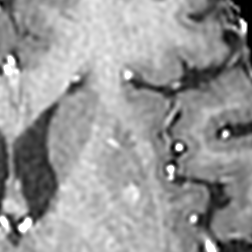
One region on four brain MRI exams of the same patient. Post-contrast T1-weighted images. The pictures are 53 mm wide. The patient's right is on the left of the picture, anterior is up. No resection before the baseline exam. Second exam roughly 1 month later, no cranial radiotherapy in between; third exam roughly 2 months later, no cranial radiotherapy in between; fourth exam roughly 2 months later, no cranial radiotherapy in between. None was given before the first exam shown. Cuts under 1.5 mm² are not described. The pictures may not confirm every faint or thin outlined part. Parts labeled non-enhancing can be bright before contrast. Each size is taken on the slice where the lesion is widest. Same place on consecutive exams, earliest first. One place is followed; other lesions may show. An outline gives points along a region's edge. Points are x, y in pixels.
First exam: 5 × 4 mm, 0.03 mL, outline 131,182 141,189 141,201 134,208 125,205 121,197.
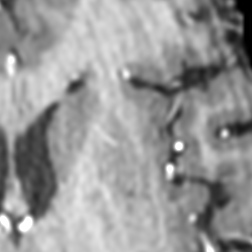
Second exam: no lesion outlined at this place.
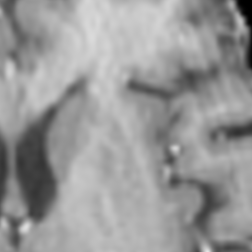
Third exam: no lesion outlined at this place.
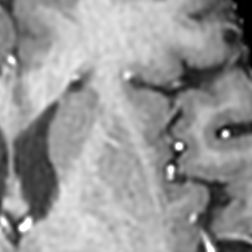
Fourth exam: no lesion outlined at this place.
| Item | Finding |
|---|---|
| Lesion | metastasis in the left deep gray matter |
| Second exam | has no outline now; it measured 5 mm |
| Third exam | still has no outline |
| Fourth exam | still has no outline |